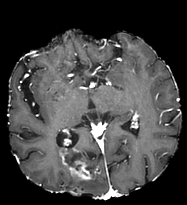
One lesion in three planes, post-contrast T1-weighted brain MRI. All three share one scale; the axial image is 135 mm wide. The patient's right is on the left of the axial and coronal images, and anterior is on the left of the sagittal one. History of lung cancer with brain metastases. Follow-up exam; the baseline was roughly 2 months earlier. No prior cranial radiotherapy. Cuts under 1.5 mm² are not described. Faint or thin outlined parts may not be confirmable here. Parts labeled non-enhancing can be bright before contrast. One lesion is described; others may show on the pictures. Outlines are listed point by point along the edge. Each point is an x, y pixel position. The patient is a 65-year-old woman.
Axial: 33 × 19 mm in five parts, largest parts at outline 60,152 70,152 70,154 65,156 65,162 67,166 63,165 60,157 and outline 75,161 85,162 87,164 86,168 92,174 92,179 90,181 81,181 78,176 70,174 69,167 73,167 78,170 81,166 80,165 76,165 and outline 98,167 98,171 101,173 100,175 96,173 94,173 96,170.
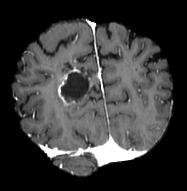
Coronal: 30 mm long and up to 3 mm thick, outline 74,67 76,67 77,69 79,69 79,72 73,71 69,74 68,75 68,79 64,81 65,84 61,87 61,92 60,93 63,95 63,97 65,98 65,100 67,101 68,103 71,103 74,102 73,103 71,106 64,107 64,104 58,95 58,92 57,91 58,89 58,85 61,82 63,77 66,73 70,71.
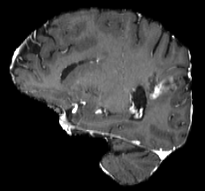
Sagittal: 19 mm long and up to 6 mm thick, outline 163,79 166,79 168,83 167,84 168,85 166,85 169,86 168,89 162,89 161,90 164,93 161,93 157,99 149,99 150,93 155,90 154,90 155,85 158,84.
- There is enhancing tissue at the cavity margin in the right parieto-occipital region.
- It extends over 33 mm in the axial plane and 29 mm in height; volume 1.7 mL.